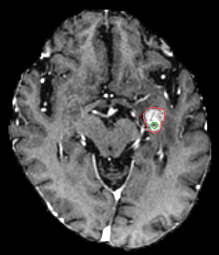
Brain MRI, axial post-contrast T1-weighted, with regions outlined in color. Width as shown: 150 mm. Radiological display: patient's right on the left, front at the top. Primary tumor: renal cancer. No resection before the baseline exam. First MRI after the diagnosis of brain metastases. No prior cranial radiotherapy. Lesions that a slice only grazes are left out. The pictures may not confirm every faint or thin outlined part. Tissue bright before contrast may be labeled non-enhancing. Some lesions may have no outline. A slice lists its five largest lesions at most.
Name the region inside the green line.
The non-enhancing core, 4 mm.
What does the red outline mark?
An enhancing lesion, 17 × 14 mm, lies in the left cerebral hemisphere. A small part of it does not enhance.